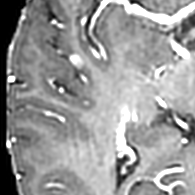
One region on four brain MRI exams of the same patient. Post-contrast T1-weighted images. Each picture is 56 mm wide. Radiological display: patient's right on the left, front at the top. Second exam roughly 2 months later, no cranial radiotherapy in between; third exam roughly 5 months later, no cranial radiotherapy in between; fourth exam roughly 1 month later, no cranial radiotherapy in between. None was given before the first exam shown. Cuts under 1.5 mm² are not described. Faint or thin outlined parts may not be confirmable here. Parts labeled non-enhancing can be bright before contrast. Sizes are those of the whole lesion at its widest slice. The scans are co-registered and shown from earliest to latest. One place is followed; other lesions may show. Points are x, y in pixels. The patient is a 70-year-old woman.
First exam: 5 × 3 mm, 0.04 mL, (75, 59).
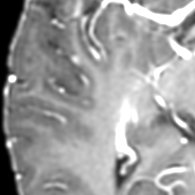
Second exam: 4 mm, 0.01 mL, (75, 57).
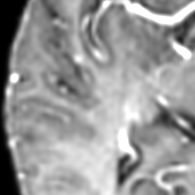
Third exam: 3 mm, 0.01 mL, (77, 58).
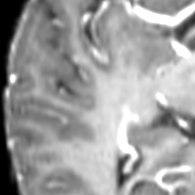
Fourth exam: 2 mm, 0.004 mL, (75, 60).
- A lesion in the right temporal lobe is followed.
- On the second exam, it measures 4 mm, previously 5 mm (volume 0.04 to 0.01 mL).
- On the third exam, it measures 3 mm against 4 mm before (volume 0.01 to 0.01 mL).
- On the fourth exam, it measures 2 mm against 3 mm before (volume 0.01 to 0.004 mL).